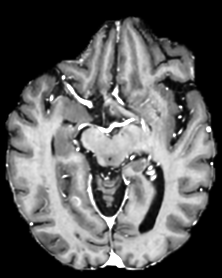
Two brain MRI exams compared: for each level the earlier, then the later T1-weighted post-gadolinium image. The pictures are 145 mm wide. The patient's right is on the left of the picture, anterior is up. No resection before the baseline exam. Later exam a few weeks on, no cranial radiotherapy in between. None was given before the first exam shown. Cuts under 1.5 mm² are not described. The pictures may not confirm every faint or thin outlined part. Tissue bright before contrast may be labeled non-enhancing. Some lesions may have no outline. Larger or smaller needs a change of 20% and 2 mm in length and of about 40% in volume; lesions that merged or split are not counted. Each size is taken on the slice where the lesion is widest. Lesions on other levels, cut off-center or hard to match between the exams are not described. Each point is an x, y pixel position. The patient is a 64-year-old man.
Level 1, earlier: lesion in the right occipital lobe, 9 mm, (74, 199).
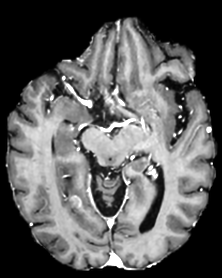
Level 1, later: the lesion in the right occipital lobe measures 10 mm against 9 mm before (volume 0.16 to 0.25 mL), (76, 201).
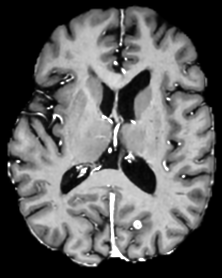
Level 2, earlier: lesion in the left parieto-occipital region, 8 mm, (136, 224).
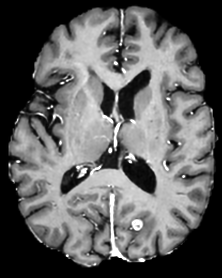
Level 2, later: the lesion in the left parieto-occipital region measures 9 mm against 8 mm before (volume 0.16 to 0.29 mL), (137, 224).
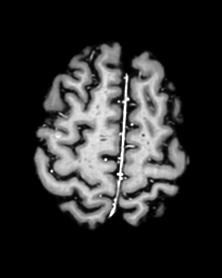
Level 3, earlier: lesion in the right frontal lobe, 6 mm, (57, 134).
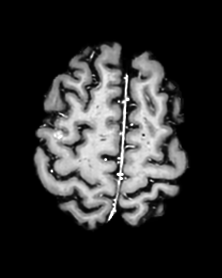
Level 3, later: the lesion in the right frontal lobe measures 7 mm, previously 6 mm (volume 0.05 to 0.11 mL), (59, 134).
Findings: Lesions described: three.